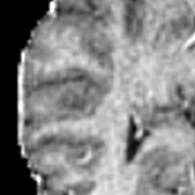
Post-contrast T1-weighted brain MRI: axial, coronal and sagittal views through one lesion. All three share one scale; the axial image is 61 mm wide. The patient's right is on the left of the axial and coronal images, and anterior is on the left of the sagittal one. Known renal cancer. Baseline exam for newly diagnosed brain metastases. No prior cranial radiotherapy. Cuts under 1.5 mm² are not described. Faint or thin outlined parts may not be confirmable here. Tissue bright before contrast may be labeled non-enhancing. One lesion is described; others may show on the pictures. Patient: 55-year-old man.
Axial: 28 mm long and up to 3 mm thick.
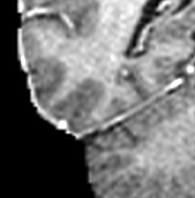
Coronal: 30 mm from end to end in two parts.
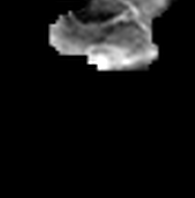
Sagittal: 34 × 9 mm.
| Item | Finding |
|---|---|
| Lesion | thin, surface-based enhancing metastasis over the right temporal region |
| Size | 28 mm in the axial plane and 27 mm in height, 0.80 mL |